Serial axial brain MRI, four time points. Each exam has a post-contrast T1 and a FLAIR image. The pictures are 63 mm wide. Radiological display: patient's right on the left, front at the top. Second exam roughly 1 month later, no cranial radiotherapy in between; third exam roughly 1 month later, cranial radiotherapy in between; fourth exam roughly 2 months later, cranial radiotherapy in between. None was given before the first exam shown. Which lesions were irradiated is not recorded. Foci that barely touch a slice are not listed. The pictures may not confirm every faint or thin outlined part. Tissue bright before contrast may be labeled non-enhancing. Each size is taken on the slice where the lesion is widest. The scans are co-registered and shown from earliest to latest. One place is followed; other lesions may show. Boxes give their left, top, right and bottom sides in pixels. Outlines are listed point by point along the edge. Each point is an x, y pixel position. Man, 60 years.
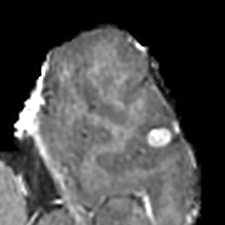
First exam: 8 × 6 mm, 0.17 mL, outline (162, 126) (171, 132) (171, 143) (163, 149) (152, 149) (146, 142) (146, 135).
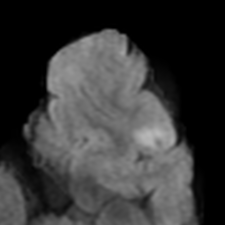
First exam, FLAIR: edema 9 × 7 mm at this level, 0.37 mL in all.
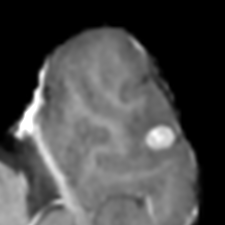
Second exam: 10 × 8 mm, 0.31 mL, outline (155, 124) (168, 124) (176, 132) (176, 141) (168, 149) (152, 149) (146, 145) (146, 133).
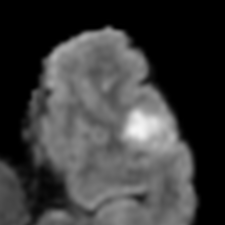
Second exam, FLAIR: edema 17 × 14 mm at this level, 1.5 mL in all.
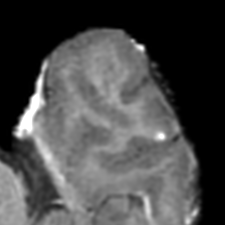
Third exam: 4 mm, 0.03 mL, box left=154, top=131, right=166, bottom=144.
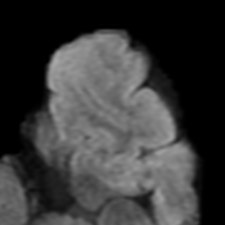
Third exam, FLAIR image.
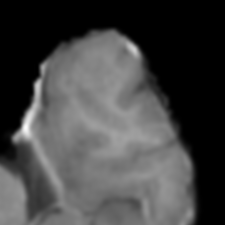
Fourth exam: 3 mm, 0.008 mL, faint, box left=151, top=136, right=159, bottom=144.
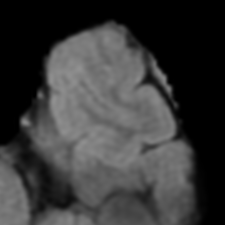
Fourth exam, FLAIR: no edema outlined at this level.
- Target: a metastasis in the left temporal lobe.
- On the second exam, it measures 10 mm, previously 8 mm (volume 0.17 to 0.31 mL).
- On the third exam, it decreased from 10 to 4 mm.
- On the fourth exam, it measures 3 mm against 4 mm before (volume 0.03 to 0.008 mL).